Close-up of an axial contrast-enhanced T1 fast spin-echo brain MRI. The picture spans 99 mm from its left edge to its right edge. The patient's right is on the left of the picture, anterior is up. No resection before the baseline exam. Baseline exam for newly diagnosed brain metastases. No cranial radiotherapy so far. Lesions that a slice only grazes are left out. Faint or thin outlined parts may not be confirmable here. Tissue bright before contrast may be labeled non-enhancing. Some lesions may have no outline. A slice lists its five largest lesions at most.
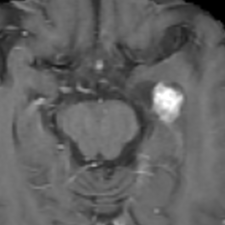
In the left cerebral hemisphere there is an enhancing lesion, 20 × 15 mm. A small part of it does not enhance.